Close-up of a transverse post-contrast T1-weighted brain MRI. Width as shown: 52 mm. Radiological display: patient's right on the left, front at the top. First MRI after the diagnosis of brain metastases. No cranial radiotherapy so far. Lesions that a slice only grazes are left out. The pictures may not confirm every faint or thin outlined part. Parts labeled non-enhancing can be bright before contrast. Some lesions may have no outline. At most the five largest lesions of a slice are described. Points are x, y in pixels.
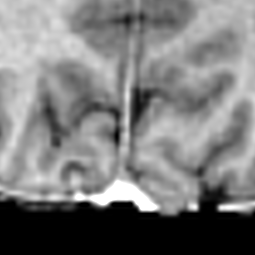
There is a faint lesion in the right parieto-occipital region, measuring 4 mm. Position: (76, 178).